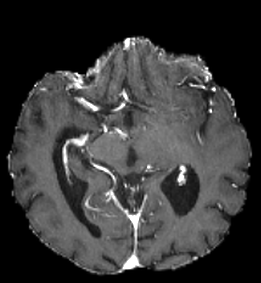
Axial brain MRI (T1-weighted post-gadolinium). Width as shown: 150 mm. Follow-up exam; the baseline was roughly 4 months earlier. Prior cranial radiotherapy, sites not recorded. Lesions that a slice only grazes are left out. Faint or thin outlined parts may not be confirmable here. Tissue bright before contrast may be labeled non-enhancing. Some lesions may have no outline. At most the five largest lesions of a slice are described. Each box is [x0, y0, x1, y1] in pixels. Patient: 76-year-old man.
- A plaque-like enhancing deposit over the left frontal region measures 7 × 6 mm. In the picture: box [125, 38, 135, 49].